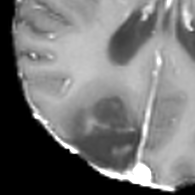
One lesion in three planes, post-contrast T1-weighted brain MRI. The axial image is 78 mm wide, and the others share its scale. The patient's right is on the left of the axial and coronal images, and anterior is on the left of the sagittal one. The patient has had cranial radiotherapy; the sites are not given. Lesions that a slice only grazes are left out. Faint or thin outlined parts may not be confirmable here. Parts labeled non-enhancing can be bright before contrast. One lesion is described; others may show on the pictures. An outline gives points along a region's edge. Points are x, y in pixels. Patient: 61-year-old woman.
Axial: 8 × 3 mm, faint, outline (89, 120) (96, 120) (100, 124) (104, 124) (107, 126) (106, 128) (101, 128) (98, 126) (90, 127) (87, 125) (87, 121).
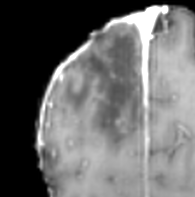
Coronal: 9 × 7 mm, faint, outline (93, 84) (98, 85) (99, 92) (105, 93) (105, 100) (96, 103) (93, 107) (92, 102) (86, 103) (91, 95).
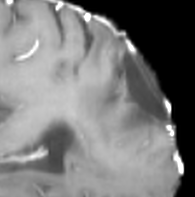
Sagittal: 10 × 4 mm, faint, outline (125, 84) (128, 89) (126, 94) (127, 98) (125, 102) (126, 107) (121, 108) (119, 103) (120, 102) (119, 86).
- There is enhancement along the surgical cavity in the right parieto-occipital region.
- It extends over 8 mm in the axial plane and 10 mm in height; volume 0.09 mL.